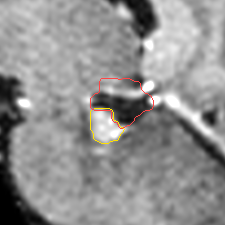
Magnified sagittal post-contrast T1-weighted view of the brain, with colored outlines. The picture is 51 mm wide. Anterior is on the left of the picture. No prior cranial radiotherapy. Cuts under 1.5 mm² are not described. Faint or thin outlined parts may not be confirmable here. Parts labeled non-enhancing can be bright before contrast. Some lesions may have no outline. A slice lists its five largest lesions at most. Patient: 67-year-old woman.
Yellow: tumor; red: surgical cavity.
A resection cavity of 14 × 11 mm lies on the right. Enhancement along the surgical cavity, 9 × 7 mm, lies in the brainstem.